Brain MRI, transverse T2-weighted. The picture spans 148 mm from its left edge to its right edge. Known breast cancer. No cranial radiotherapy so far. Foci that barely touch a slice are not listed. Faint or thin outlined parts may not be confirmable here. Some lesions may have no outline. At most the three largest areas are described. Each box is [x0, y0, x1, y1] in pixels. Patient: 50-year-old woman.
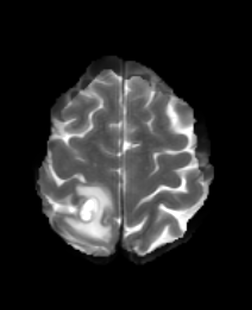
- A lesion of 10 × 7 mm in the right frontoparietal region has surrounding bright signal, in keeping with edema, over 39 × 33 mm. Extent of the bright signal: box [64, 183, 115, 242].